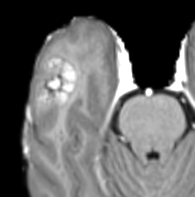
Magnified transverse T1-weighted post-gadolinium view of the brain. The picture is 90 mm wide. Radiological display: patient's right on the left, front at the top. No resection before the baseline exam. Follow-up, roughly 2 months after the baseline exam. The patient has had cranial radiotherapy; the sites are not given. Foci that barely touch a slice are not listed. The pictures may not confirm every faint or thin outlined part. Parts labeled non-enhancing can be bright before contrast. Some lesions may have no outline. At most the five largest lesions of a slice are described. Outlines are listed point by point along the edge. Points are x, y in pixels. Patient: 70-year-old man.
In the right temporal lobe there is a metastasis, 27 × 20 mm. It has a part labeled non-enhancing. In the picture: outline 49,55 66,58 77,72 73,98 63,111 38,111 35,106 36,81.